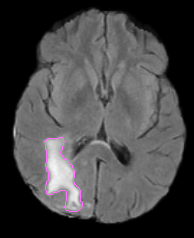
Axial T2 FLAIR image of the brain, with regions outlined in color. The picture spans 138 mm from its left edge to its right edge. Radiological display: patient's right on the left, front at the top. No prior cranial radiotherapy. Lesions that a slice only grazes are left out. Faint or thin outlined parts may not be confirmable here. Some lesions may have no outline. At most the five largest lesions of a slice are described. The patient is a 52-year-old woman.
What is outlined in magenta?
FLAIR-bright signal (edema or treatment change), covering 7.3 cm² of this slice.